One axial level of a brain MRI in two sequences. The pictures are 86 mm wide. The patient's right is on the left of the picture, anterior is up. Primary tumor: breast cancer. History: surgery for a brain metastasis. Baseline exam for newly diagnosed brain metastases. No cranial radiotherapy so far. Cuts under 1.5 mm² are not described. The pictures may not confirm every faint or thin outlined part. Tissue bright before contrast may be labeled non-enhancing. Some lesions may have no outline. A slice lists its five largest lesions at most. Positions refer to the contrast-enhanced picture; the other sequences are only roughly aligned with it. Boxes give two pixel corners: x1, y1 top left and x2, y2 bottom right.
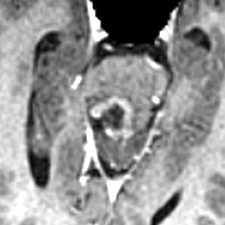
Contrast-enhanced T1-weighted image.
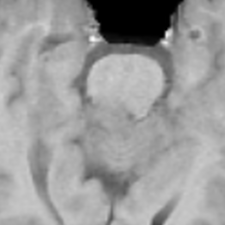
Pre-contrast T1-weighted image.
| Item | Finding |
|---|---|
| Cavity | on the right, 9 × 8 mm; box x1=89 y1=111 x2=111 y2=129 |
| Lesion 1 | enhancing tissue at the cavity margin in the brainstem, 19 × 16 mm, rim-enhancing; box x1=89 y1=96 x2=134 y2=138 |